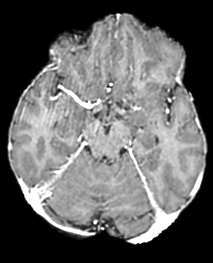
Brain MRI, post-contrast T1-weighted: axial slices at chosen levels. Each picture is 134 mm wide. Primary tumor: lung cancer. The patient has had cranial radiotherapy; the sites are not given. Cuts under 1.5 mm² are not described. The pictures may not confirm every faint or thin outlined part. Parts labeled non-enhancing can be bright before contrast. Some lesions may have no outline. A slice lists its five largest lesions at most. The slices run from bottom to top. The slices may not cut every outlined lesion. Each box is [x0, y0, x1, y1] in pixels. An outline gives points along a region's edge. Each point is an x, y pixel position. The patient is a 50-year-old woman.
Slice 1: No metastasis recorded here.
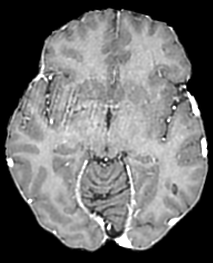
Slice 2: Enhancement along the surgical cavity in the left temporal lobe, 5 × 2 mm; enhancing tissue at the cavity margin in the left temporal lobe, 9 × 3 mm in two parts, parts at (173, 180) and (179, 187); surgical cavity in the left temporal lobe, 8 × 5 mm.
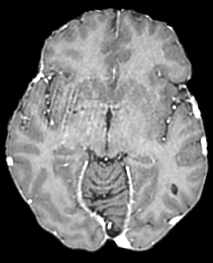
Slice 3: Surgical cavity in the left temporal lobe, 9 × 6 mm.
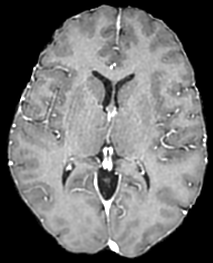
Slice 4: No metastasis recorded here.
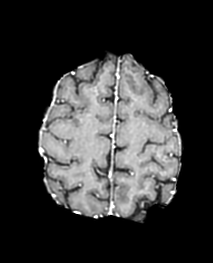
Slice 5: No lesion marked on this slice.
Surgical cavity in the left temporal lobe, 9 × 6 mm, with 0.01 mL of enhancing tissue at its margin.